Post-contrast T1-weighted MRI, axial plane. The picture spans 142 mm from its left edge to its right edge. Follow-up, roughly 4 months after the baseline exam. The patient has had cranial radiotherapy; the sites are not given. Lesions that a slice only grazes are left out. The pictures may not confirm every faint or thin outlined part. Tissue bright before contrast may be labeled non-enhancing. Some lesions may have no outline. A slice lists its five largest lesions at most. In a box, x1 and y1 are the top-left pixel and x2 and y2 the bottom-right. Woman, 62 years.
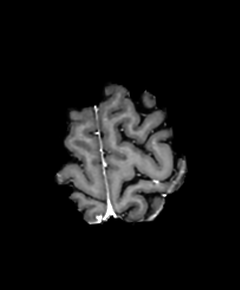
{"lesion 1": "enhancing lesion in the left frontoparietal region, 5 mm; box x1=152 y1=179 x2=159 y2=185"}